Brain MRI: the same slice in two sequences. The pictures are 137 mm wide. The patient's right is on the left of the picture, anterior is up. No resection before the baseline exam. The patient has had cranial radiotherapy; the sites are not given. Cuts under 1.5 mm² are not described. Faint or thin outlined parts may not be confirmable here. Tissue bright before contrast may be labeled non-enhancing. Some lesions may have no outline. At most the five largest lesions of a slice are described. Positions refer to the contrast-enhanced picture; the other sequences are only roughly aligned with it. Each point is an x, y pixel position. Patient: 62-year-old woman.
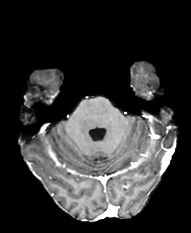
Contrast-enhanced T1-weighted image.
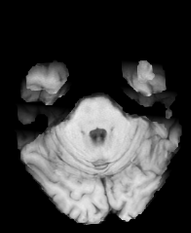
Pre-contrast T1-weighted image.
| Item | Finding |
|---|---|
| Lesion 1 | enhancing tissue at the cavity margin near the tentorium on the left, 5 × 4 mm; (127, 186) |